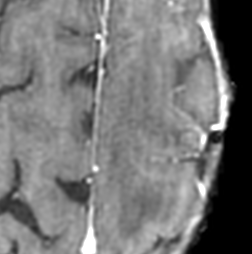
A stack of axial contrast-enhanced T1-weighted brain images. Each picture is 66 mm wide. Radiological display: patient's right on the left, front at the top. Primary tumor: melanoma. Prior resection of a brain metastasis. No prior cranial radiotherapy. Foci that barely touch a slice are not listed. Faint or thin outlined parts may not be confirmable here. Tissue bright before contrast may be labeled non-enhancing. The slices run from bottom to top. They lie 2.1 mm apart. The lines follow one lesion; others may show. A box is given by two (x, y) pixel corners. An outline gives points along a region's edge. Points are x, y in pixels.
Slice 1: the lesion has no outline here.
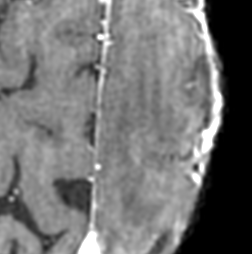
Slice 2: 4 mm, with a non-enhancing core, box (122, 52)-(138, 69).
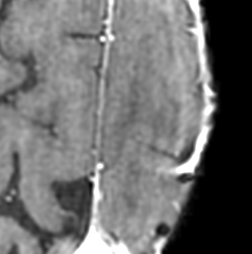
Slice 3: 5 × 5 mm, with a non-enhancing core, outline (128, 52) (138, 53) (142, 57) (135, 71) (128, 71) (121, 62).
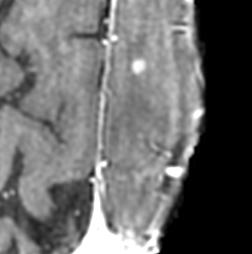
Slice 4: 7 × 5 mm, with a non-enhancing core, outline (130, 51) (146, 61) (143, 74) (134, 74) (125, 66) (125, 56).
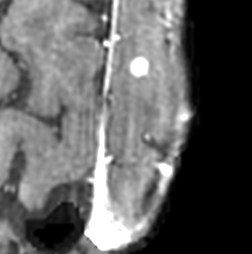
Slice 5: 6 × 6 mm, outline (137, 54) (150, 59) (147, 78) (130, 75) (130, 59).
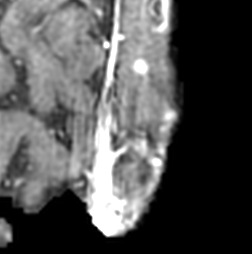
Slice 6: 5 × 5 mm, outline (136, 58) (145, 58) (149, 62) (149, 73) (145, 77) (137, 77) (131, 69).
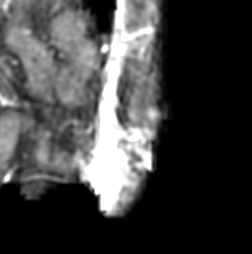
Slice 7: the lesion has no outline here.
{"lesion": "enhancing lesion in the left frontal lobe", "size": "7 × 5 mm axial, 10 mm high, 0.19 mL"}